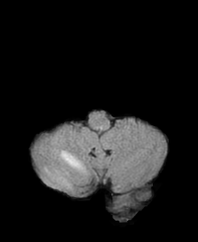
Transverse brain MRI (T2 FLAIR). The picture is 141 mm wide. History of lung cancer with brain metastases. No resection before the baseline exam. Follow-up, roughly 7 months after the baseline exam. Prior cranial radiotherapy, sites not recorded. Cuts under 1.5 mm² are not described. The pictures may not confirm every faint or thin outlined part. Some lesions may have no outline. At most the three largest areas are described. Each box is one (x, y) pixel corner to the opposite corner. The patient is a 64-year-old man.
- Bright signal of 32 × 30 mm, edema or treatment change, lies around a 5 × 4 mm lesion in the right cerebellar hemisphere. Extent of the bright signal: box (43, 150) to (86, 190).